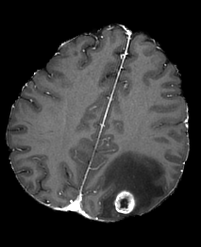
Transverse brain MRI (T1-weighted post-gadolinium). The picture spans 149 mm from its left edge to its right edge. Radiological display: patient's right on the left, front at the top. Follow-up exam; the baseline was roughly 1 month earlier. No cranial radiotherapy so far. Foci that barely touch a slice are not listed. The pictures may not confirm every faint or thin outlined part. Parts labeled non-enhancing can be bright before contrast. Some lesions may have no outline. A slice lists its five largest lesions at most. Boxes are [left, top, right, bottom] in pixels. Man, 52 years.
- There is a metastasis in the left parieto-occipital region, measuring 18 × 17 mm. It has a non-enhancing center. Location in the picture: box [114, 191, 136, 214].